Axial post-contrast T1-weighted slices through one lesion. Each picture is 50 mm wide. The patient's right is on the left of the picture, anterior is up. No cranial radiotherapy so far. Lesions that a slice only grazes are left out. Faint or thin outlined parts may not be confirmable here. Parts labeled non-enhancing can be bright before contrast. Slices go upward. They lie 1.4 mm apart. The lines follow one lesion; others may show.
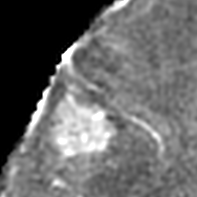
Slice 1: the lesion has no outline here.
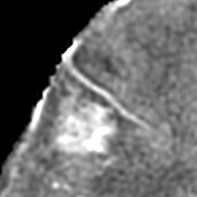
Slice 2: 3 mm.
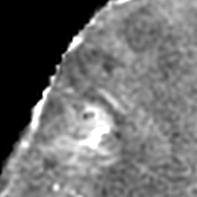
Slice 3: 19 × 6 mm in two parts.
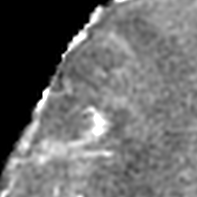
Slice 4: 21 × 14 mm in four parts.
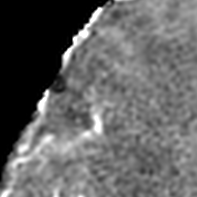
Slice 5: 20 × 8 mm in three parts.
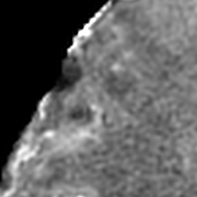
Slice 6: 17 × 8 mm in three parts.
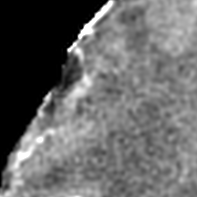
Slice 7: 12 × 6 mm.
{"lesion": "enhancing tissue at the cavity margin in the right frontal lobe", "size": "21 mm in the axial plane and 8 mm in height, 0.27 mL"}